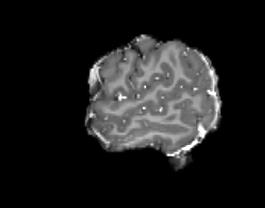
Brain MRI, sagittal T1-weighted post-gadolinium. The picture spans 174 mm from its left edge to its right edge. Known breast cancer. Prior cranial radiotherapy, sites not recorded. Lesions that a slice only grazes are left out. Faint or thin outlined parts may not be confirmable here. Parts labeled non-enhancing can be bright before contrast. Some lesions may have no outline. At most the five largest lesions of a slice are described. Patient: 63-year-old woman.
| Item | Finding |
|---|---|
| Lesions on this slice | 2 |
| Lesion 1 | sheet-like enhancing lesion over the left cerebral hemisphere, 15 mm from end to end in two parts |
| Lesion 2 | sheet-like enhancing lesion over the left cerebral hemisphere, 52 mm from end to end in two parts |